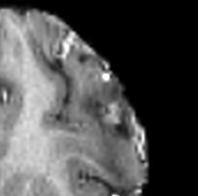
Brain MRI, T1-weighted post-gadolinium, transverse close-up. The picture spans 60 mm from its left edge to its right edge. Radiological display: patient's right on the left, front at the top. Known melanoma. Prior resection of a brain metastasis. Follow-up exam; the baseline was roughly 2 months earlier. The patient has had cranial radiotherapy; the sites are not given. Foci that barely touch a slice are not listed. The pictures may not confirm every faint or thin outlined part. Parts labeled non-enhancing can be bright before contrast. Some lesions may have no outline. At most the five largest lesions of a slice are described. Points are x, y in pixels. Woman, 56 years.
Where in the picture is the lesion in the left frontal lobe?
(113, 118).
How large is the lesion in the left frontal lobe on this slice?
About 8 × 6 mm.
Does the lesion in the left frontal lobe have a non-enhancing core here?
No non-enhancing core is outlined in it.